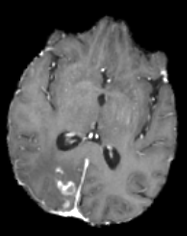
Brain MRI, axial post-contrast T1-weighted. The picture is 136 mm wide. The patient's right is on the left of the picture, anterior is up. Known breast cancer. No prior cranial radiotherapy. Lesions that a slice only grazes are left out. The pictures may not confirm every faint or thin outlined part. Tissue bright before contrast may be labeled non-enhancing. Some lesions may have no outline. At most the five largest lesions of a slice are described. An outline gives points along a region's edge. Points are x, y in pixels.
There is a surgical cavity in the right parieto-occipital region, 11 × 9 mm on this slice. Position: outline 68,195 75,196 74,207 71,210 68,209 70,206 70,204 67,202 63,202 64,197. Enhancement along the surgical cavity, 32 × 15 mm in three parts, lies in the right parieto-occipital region. Position: parts at outline 56,167 60,167 61,169 64,171 64,174 58,174 56,173 55,171 and outline 56,178 59,180 62,180 64,184 66,184 68,181 72,181 75,184 75,186 78,190 77,196 71,195 64,196 62,195 60,191 58,190 58,188 56,187 55,183 and outline 65,202 70,203 67,210 61,208.